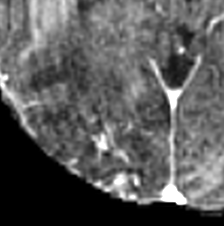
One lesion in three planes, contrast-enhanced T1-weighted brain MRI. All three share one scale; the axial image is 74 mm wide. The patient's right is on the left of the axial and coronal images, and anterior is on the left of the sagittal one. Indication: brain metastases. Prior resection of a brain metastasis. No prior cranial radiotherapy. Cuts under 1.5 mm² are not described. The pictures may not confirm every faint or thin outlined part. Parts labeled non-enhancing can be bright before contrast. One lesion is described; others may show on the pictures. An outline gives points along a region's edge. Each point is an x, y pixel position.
Axial: 9 × 8 mm, outline 109,123 109,138 113,141 113,147 109,146 106,139 101,143 100,147 95,147 92,136 103,132.
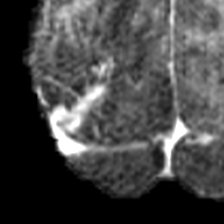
Coronal: 7 × 3 mm, outline 93,67 104,67 106,70 107,68 110,68 113,69 113,73 107,73 106,71 105,73 97,74 93,72.
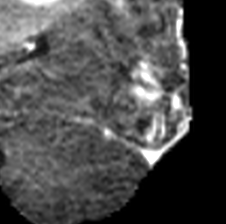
Sagittal: 6 × 4 mm, outline 134,67 146,67 145,69 146,71 152,71 152,73 143,73 133,75 133,68.
There is enhancing tissue at the cavity margin in the right parieto-occipital region. It extends over 9 mm in the axial plane and 3 mm in height; volume 0.04 mL.